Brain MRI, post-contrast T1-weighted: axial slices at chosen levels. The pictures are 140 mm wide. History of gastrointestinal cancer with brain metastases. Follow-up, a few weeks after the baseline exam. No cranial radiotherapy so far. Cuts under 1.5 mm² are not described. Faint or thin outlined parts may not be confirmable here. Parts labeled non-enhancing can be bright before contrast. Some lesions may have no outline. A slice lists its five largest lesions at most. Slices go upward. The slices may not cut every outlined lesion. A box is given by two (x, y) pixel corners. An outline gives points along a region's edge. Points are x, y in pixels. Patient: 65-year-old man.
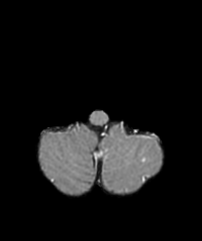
Slice 1: Enhancing nodule in the left cerebellar hemisphere, 5 mm.
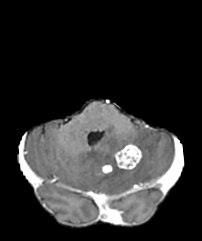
Slice 2: Metastasis in the left medial cerebellum, 8 × 8 mm; enhancing metastasis in the left posterior fossa, 22 × 19 mm.
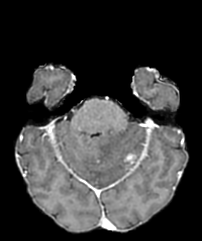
Slice 3: Poorly enhancing lesion in the cerebellum near the midline, 4 mm, (98, 161); enhancing metastasis in the left posterior fossa, 10 × 7 mm.
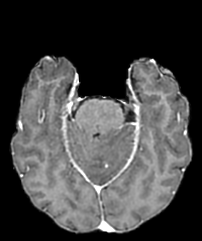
Slice 4: Enhancing nodule in the cerebellum near the midline, 4 mm.
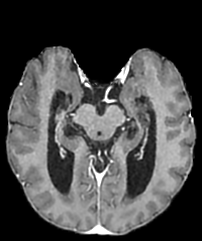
Slice 5: No metastasis recorded here.
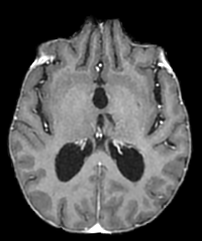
Slice 6: No lesion marked on this slice.
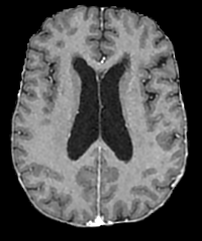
Slice 7: No metastasis is outlined at this level.
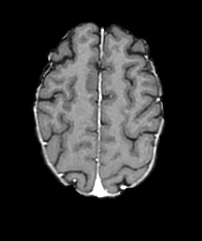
Slice 8: No metastasis is outlined at this level.
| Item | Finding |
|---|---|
| Metastases | 5, total 3.2 mL |
| Largest by volume | 22 × 19 mm in the left posterior fossa |